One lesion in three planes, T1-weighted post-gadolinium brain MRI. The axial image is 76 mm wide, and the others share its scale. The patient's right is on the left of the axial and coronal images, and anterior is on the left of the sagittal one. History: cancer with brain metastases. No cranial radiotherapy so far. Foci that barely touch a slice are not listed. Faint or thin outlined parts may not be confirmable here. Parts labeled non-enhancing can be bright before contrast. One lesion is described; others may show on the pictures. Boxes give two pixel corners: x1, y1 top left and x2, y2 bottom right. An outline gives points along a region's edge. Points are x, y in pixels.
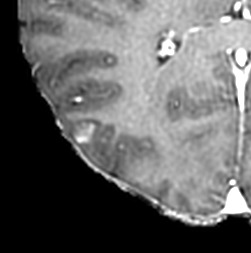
Axial: 7 × 5 mm, box x1=73 y1=125 x2=95 y2=143.
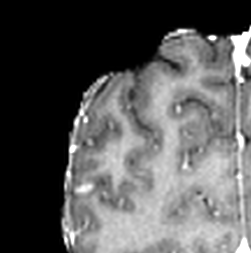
Coronal: 6 × 3 mm, box x1=75 y1=185 x2=94 y2=192.
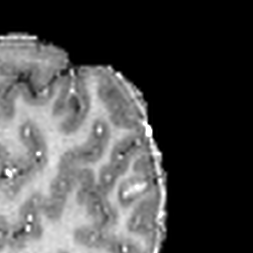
Sagittal: 9 × 4 mm, outline 141,183 147,183 144,191 131,192 129,198 123,199 122,195 129,190 130,185 138,185.
There is an enhancing metastasis in the right cerebral hemisphere. It measures 7 × 5 mm in the axial plane and 5 mm in total height, with a volume of 0.06 mL.